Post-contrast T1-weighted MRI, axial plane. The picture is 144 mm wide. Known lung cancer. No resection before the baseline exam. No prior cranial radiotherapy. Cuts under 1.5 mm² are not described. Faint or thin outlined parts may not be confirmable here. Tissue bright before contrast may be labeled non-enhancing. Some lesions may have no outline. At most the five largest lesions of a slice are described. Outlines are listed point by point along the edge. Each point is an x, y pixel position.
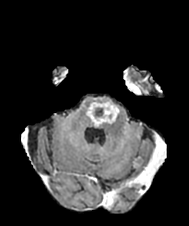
Two lesions are outlined on this slice. An enhancing lesion, 26 × 21 mm, lies in the brainstem. It is partly non-enhancing. Position: outline 92,101 101,103 110,101 117,105 120,111 116,122 113,124 104,123 96,128 86,115 86,110. In the left cerebellar hemisphere there is a faint lesion, 11 × 9 mm. In the picture: outline 138,156 141,156 145,160 145,163 140,168 134,169 133,168 133,160.